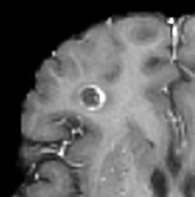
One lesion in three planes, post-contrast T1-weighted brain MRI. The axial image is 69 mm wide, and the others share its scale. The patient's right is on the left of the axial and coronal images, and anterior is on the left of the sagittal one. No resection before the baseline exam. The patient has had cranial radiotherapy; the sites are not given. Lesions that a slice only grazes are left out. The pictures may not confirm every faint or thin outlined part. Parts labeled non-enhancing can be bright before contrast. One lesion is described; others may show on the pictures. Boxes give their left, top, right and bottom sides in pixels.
Axial: 11 × 10 mm, box left=78, top=82, right=106, bottom=110.
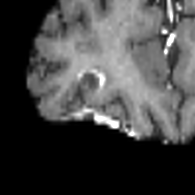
Coronal: 11 × 9 mm, box left=78, top=70, right=106, bottom=94.
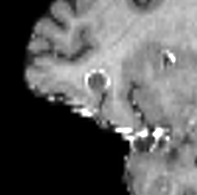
Sagittal: 10 × 10 mm, box left=82, top=70, right=110, bottom=94.
{"lesion": "ring-enhancing lesion in the right frontal lobe", "size": "11 × 10 mm axial, 8 mm high, 0.42 mL", "non-enhancing core": "34%"}